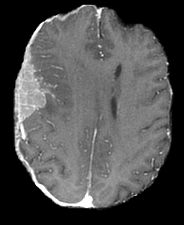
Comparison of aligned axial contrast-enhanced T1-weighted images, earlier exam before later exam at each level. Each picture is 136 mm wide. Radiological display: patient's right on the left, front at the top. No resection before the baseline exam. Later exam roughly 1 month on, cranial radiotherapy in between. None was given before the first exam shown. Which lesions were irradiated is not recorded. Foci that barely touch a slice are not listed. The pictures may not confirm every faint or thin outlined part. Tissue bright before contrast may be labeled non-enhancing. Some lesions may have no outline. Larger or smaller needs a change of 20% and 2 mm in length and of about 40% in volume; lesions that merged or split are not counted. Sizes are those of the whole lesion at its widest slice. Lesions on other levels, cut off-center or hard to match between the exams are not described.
Level 1, earlier: lesion over the right cerebral hemisphere, 150 mm.
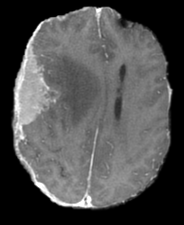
Level 1, later: the lesion over the right cerebral hemisphere has a volume of 89 mL, previously 68 mL.
{"outlined metastases": "2 earlier, 1 later", "their volume": "68 to 89 mL"}